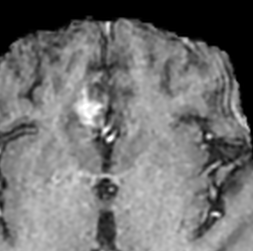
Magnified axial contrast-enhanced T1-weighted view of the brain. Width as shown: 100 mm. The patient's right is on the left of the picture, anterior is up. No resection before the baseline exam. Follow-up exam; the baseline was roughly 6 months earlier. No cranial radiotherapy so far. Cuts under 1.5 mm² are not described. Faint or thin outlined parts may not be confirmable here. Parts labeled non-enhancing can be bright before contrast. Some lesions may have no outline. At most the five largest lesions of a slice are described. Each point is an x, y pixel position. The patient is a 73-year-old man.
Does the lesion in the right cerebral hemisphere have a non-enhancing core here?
No non-enhancing core is outlined in it.
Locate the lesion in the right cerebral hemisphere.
(87, 110).